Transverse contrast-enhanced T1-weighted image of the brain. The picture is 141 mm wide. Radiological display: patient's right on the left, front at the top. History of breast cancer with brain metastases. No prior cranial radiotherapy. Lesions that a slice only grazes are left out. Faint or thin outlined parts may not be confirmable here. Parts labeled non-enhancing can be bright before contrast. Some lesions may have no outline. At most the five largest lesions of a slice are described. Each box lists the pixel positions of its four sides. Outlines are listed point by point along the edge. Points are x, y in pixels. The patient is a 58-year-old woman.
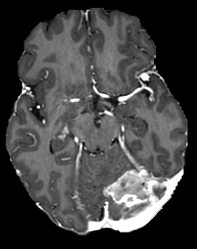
There is a surgical cavity near the tentorium on the left, 33 × 25 mm on this slice. Position: box left=109, top=169, right=153, bottom=203. There is enhancing tissue at the cavity margin in the left cerebellar hemisphere, measuring 36 × 27 mm in five parts. Location in the picture: largest parts at box left=103, top=184, right=110, bottom=197 and outline (151, 196) (153, 196) (153, 201) (148, 203) (144, 203) (133, 209) (124, 208) (121, 205) (117, 205) (117, 203) (120, 203) (122, 201) (131, 202) (135, 198) (141, 203) (142, 203) (148, 200) and box left=119, top=176, right=122, bottom=179.